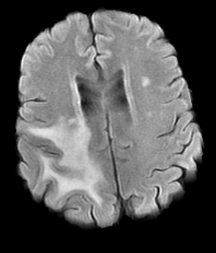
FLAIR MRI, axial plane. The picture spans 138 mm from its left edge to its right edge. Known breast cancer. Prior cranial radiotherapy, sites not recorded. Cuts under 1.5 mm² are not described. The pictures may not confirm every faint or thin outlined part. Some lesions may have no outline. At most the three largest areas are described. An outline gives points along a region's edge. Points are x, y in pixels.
An area of bright signal 66 × 46 mm across, edema or treatment change, touches no outlined lesion on this slice. Extent of the bright signal: outline 60,117 83,121 90,129 90,156 100,165 105,180 98,191 103,199 101,204 83,191 58,197 57,183 41,177 40,155 58,158 62,154 50,141 29,129 50,128.